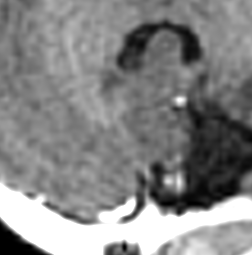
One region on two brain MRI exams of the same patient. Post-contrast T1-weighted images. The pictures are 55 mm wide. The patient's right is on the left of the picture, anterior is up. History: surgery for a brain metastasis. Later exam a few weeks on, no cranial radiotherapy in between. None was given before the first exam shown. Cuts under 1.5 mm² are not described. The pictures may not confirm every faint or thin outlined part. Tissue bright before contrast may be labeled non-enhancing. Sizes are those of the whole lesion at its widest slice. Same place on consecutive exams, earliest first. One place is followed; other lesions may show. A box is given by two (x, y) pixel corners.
First exam: 4 mm, 0.01 mL, box (173, 97)-(187, 107).
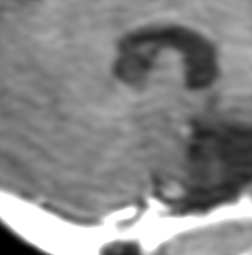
Second exam: no lesion outlined at this place.
Findings: Enhancement along the surgical cavity in the cerebellum near the midline is followed. On the second exam, it is not outlined any more (4 mm before).
Impression: Lesion in the cerebellum near the midline: no longer outlined.